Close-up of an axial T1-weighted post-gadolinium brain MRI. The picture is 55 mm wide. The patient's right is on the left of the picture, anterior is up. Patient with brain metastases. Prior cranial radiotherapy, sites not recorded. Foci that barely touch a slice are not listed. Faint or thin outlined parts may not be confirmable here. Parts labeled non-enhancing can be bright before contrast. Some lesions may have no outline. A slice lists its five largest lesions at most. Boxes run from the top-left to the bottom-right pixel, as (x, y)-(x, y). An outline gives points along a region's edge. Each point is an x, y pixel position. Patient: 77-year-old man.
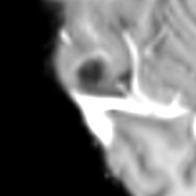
A resection cavity of 10 × 9 mm lies in the right temporal lobe. Position: box (77, 55)-(110, 85). There is enhancing tissue at the cavity margin in the right temporal lobe, measuring 12 mm long and up to 3 mm thick. Its enhancement is faint at this level. Location in the picture: outline (96, 49) (103, 49) (112, 55) (112, 68) (100, 55) (95, 60) (81, 63) (77, 69) (72, 68) (72, 63) (76, 61) (80, 55) (92, 52).